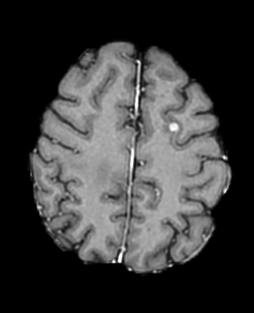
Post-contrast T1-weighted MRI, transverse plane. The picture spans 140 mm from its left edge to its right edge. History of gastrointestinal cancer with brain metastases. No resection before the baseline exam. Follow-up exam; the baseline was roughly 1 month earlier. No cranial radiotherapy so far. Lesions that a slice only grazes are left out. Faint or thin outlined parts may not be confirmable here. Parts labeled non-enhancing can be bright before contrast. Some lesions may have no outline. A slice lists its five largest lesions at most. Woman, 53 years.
A metastasis, 6 × 6 mm, lies in the left frontal lobe.